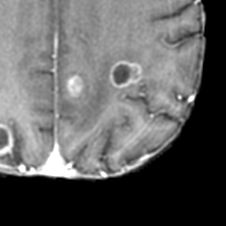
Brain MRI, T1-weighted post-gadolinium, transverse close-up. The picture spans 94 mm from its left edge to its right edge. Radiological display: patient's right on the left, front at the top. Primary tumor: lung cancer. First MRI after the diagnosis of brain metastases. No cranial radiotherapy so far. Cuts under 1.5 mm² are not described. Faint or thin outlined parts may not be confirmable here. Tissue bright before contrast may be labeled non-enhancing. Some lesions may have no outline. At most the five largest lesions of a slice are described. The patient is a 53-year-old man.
- In the right parietal lobe there is a ring-enhancing metastasis, 14 × 6 mm in the part shown. It enhances as a rim around a non-enhancing center.
- In the left parietal lobe there is an enhancing metastasis, 12 × 8 mm.
- There is an enhancing lesion in the left frontoparietal region, measuring 15 × 12 mm. It enhances as a rim around a non-enhancing center.